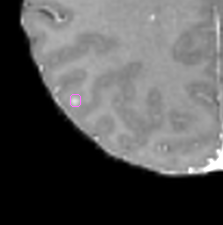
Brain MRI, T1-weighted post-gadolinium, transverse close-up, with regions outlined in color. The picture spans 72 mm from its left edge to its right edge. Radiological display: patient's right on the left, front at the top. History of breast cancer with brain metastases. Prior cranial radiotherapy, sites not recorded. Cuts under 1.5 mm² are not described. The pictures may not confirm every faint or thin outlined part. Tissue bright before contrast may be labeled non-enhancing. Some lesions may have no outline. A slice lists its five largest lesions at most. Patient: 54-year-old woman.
Magenta: tumor.
In the right parietal lobe there is an enhancing nodule, 4 mm.